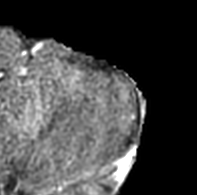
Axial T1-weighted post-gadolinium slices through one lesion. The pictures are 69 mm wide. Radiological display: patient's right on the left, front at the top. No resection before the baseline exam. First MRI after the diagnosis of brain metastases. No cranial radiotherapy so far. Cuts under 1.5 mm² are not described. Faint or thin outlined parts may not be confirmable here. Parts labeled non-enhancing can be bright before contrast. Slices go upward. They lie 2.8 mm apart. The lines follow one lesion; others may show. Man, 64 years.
Slice 1: the lesion has no outline here.
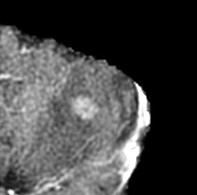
Slice 2: 8 × 7 mm.
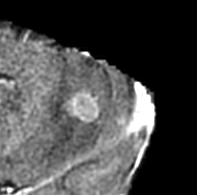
Slice 3: 12 × 11 mm.
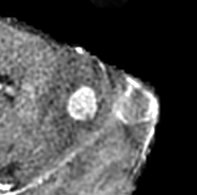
Slice 4: 13 × 11 mm.
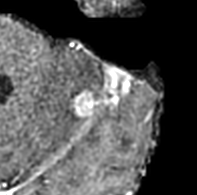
Slice 5: 10 × 9 mm.
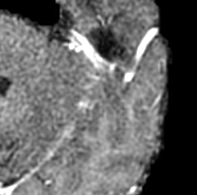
Slice 6: 2 mm.
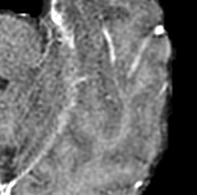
Slice 7: the lesion has no outline here.
The images show a metastatic lesion in the left cerebellar hemisphere. Overall size: 13 × 11 mm axially, 14 mm craniocaudally; volume 0.92 mL.